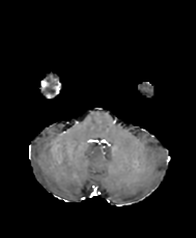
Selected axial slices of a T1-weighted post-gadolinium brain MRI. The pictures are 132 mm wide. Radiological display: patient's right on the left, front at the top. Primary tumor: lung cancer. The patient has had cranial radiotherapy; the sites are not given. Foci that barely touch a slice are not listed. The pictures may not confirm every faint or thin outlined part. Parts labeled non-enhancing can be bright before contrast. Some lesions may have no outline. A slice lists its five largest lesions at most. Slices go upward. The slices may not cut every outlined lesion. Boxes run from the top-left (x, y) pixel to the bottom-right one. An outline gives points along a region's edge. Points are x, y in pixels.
Slice 1: No metastasis is outlined at this level.
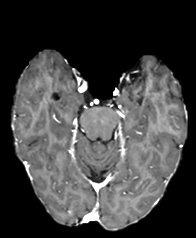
Slice 2: Metastasis near the tentorium on the right, 5 mm, (69, 211).
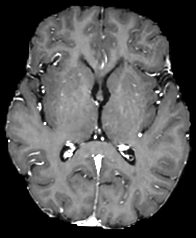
Slice 3: Enhancing nodule in the right parieto-occipital region, 5 × 4 mm, (61, 209).
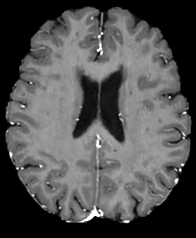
Slice 4: No lesion marked on this slice.
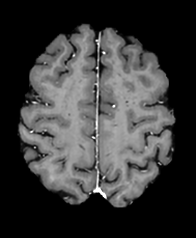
Slice 5: No lesion marked on this slice.
Two metastases are outlined on this exam, with a total volume of 0.06 mL. The largest by volume, 5 mm, is near the tentorium on the right.